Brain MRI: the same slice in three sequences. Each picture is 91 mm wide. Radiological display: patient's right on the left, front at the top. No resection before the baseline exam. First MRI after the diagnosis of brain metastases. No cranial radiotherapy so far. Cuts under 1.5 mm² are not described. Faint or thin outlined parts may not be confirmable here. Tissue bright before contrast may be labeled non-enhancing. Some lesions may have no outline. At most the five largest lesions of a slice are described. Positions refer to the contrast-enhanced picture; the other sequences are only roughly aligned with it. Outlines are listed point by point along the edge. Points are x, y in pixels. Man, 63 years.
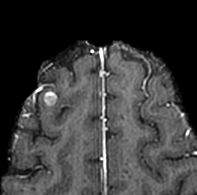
Post-contrast T1-weighted image.
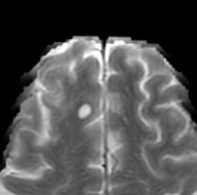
T2-weighted image.
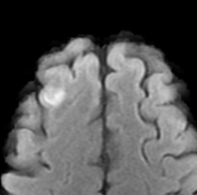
FLAIR image.
In the right frontal lobe there is an enhancing lesion, 8 × 7 mm. Bright T2/FLAIR signal (edema) of 11 × 10 mm surrounds it. Position: outline 50,90 57,95 57,102 54,107 48,107 42,101 42,94.